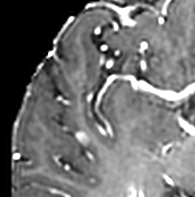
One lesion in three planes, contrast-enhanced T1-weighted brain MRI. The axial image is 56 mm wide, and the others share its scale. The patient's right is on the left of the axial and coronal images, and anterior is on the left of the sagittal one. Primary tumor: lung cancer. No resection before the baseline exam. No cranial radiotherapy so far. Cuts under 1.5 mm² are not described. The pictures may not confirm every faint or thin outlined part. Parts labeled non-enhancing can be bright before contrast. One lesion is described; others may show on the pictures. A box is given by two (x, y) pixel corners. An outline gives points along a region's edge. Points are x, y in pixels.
Axial: 4 mm, box (75, 130)-(90, 144).
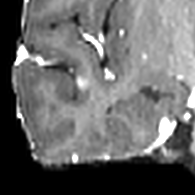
Coronal: 5 × 4 mm, outline (76, 74) (91, 78) (84, 94) (74, 83).
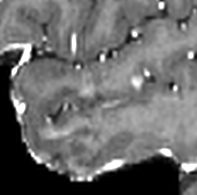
Sagittal: 5 × 4 mm, outline (134, 74) (145, 78) (139, 93) (129, 83).
Findings: The images show an enhancing nodule in the right temporal lobe. It measures 4 mm in the axial plane and 5 mm in total height, with a volume of 0.04 mL.